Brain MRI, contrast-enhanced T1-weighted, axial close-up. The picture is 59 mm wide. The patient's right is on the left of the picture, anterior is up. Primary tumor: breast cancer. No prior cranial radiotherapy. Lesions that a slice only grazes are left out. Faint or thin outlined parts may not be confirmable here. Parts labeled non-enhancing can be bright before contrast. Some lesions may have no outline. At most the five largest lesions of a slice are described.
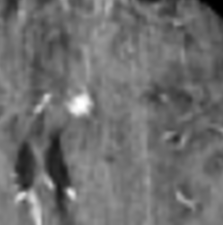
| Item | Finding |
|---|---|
| Lesion 1 | enhancing lesion in the left cerebral hemisphere, 8 × 8 mm |